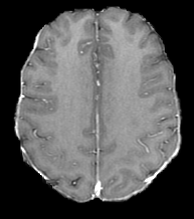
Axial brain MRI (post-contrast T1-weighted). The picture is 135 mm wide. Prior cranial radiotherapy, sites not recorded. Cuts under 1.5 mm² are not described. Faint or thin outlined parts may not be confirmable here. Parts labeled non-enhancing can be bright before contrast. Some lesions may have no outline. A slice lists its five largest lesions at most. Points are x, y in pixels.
Findings: Two lesions are outlined on this slice. Over the right cerebral hemisphere there is a sheet-like enhancing lesion, 81 mm long and up to 4 mm thick. Location in the picture: (36, 43). There is a plaque-like enhancing deposit over the left cerebral hemisphere, measuring 98 mm long and up to 4 mm thick. Location in the picture: (177, 115).
Impression: Multiple brain metastases.